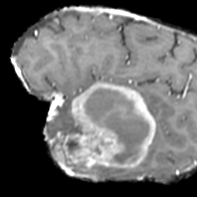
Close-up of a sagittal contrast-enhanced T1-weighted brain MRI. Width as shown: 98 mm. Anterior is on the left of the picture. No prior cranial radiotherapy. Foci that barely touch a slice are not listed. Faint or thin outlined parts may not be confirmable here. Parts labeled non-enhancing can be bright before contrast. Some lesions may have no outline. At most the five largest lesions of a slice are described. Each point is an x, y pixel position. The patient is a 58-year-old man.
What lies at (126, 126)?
In the left cerebral hemisphere there is outlined tumor tissue touching the cavity, 51 × 46 mm in two parts. It has a part labeled non-enhancing.